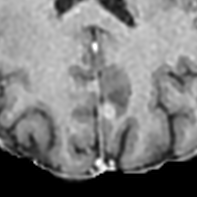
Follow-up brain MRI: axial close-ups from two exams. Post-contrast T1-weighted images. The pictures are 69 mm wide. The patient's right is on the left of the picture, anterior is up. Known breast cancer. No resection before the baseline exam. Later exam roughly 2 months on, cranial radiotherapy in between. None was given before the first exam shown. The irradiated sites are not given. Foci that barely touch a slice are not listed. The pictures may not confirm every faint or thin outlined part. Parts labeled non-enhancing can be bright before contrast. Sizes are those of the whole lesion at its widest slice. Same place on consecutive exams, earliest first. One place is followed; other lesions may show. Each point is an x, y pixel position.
First exam: 7 × 6 mm, 0.09 mL, (108, 111).
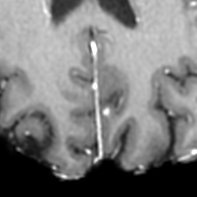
Second exam: 4 mm, 0.02 mL, (105, 112).
- Target: a lesion in the paramedian parietal region.
- On the second exam, it has shrunk from 7 to 4 mm (volume 0.09 to 0.02 mL).